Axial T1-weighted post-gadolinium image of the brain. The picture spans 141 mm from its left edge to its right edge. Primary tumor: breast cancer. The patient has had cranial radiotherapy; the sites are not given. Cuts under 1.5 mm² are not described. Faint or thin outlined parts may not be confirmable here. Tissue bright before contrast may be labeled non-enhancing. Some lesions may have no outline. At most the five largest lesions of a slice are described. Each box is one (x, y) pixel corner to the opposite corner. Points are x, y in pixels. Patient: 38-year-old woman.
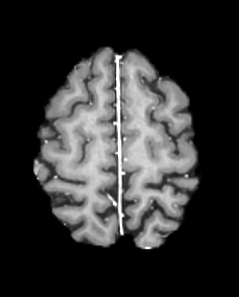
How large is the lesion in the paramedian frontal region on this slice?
About 2 mm.
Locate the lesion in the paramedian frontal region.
Box (124, 158) to (128, 160).
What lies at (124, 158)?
A metastasis, 2 mm, lies in the paramedian frontal region.